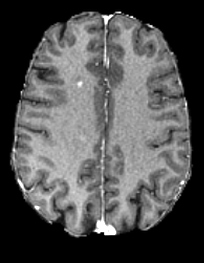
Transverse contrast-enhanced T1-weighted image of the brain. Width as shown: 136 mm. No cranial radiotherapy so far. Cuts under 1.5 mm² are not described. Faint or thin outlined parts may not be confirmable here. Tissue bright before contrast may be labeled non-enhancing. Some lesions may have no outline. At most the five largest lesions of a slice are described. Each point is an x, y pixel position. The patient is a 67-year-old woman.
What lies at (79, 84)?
There is an enhancing metastasis in the right frontal lobe, measuring 6 × 5 mm.
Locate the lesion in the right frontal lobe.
(79, 84).